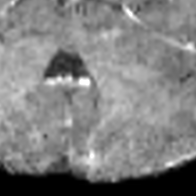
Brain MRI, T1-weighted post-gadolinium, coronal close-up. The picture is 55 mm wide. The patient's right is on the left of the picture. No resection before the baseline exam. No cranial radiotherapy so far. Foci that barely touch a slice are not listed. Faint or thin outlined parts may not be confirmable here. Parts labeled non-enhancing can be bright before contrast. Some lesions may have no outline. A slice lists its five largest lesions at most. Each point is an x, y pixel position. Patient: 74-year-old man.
A metastasis, 5 × 5 mm, lies in the left medial cerebellum. In the picture: (91, 159).